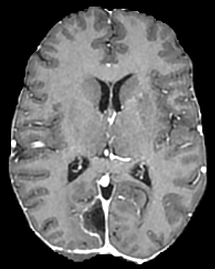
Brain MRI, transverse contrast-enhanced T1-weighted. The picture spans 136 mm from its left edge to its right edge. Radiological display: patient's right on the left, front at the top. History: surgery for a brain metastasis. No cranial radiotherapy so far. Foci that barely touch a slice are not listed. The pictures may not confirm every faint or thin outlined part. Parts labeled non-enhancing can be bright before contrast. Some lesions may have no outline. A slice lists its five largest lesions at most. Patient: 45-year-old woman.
A resection cavity of 29 × 15 mm lies in the right parieto-occipital region. In the right parieto-occipital region there is enhancement along the surgical cavity, 31 × 14 mm in three parts.